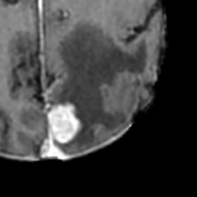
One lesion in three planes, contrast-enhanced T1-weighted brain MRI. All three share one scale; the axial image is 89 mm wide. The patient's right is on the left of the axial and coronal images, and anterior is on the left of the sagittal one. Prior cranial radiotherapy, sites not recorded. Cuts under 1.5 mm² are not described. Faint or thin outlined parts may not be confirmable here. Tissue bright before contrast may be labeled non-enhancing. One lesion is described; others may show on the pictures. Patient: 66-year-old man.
Axial: 19 × 16 mm.
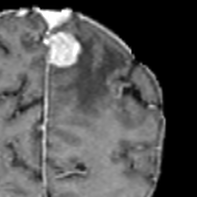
Coronal: 17 × 16 mm.
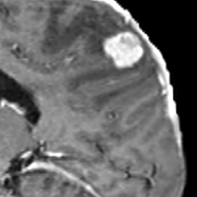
Sagittal: 20 × 18 mm.
{"lesion": "metastasis in the left parietal lobe", "size": "19 × 16 mm axial, 17 mm high, 2.2 mL"}